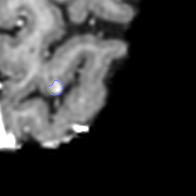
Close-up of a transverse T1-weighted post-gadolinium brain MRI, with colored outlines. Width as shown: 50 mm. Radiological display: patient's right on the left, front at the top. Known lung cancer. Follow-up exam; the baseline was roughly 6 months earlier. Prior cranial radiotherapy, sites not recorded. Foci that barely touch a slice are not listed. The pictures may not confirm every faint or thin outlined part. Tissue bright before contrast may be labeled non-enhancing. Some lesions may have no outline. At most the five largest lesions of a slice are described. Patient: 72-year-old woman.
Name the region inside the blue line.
An enhancing metastasis in the left parietal lobe measures 4 mm.